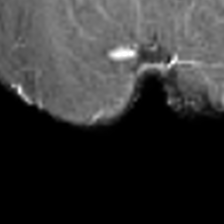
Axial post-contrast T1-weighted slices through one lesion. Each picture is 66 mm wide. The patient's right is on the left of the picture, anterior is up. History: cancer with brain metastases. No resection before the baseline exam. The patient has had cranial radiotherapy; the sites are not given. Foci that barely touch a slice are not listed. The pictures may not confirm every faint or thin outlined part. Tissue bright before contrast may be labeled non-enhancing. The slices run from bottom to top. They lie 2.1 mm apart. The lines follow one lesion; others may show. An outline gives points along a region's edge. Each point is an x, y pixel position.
Slice 1: the lesion has no outline here.
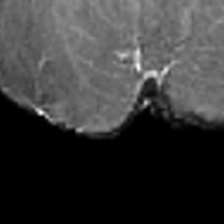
Slice 2: 7 × 5 mm, faint, outline 44,102 49,102 52,104 64,102 60,109 61,119 54,111 50,109 42,108.
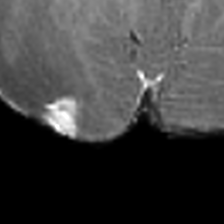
Slice 3: 14 × 11 mm, outline 57,97 75,97 80,102 80,115 76,118 76,135 73,140 44,119 47,110 45,104.
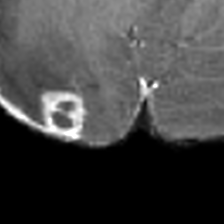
Slice 4: 18 × 14 mm, with a non-enhancing core, outline 42,91 82,96 91,114 84,122 83,140 61,141 43,126.
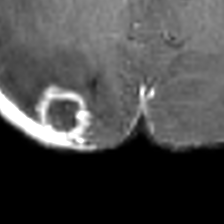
Slice 5: 20 × 16 mm, with a non-enhancing core, outline 50,84 87,97 93,124 84,134 86,142 62,143 44,131 34,104.
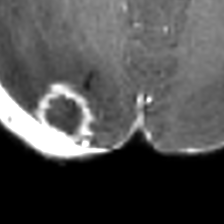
Slice 6: 19 × 17 mm, with a non-enhancing core, outline 57,80 75,85 87,97 97,118 91,126 92,134 85,140 62,142 37,124 37,98.
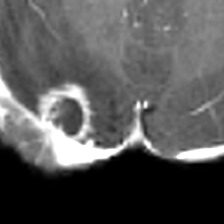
Slice 7: 19 × 18 mm, with a non-enhancing core, outline 62,80 86,87 90,98 92,132 77,143 50,135 37,124 37,96.
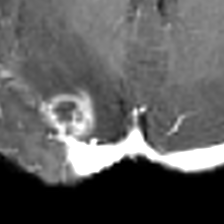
Slice 8: 18 × 16 mm, with a non-enhancing core, outline 77,87 92,97 97,126 89,135 67,142 59,139 58,129 44,119 42,102 53,94 76,94.
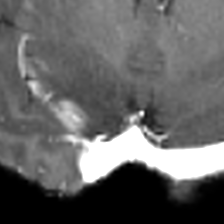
Slice 9: 12 × 9 mm, outline 59,97 72,97 87,112 90,118 86,128 71,133 61,127 56,113 50,110.
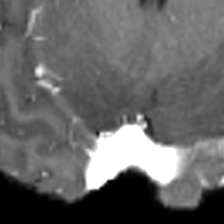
Slice 10: the lesion has no outline here.
Findings: The images show a metastatic lesion in the right cerebellar hemisphere. Overall size: 20 × 16 mm axially, 16 mm craniocaudally; volume 2.4 mL. About 27% of the lesion does not enhance.